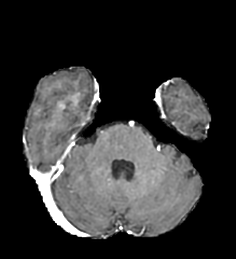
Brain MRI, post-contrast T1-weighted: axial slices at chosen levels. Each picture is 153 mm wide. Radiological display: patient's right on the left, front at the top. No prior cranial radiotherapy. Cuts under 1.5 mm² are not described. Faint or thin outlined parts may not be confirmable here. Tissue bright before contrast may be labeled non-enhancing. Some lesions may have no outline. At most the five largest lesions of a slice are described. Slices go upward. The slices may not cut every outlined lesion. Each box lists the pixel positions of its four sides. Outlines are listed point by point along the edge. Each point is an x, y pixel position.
Slice 1: No metastasis is outlined at this level.
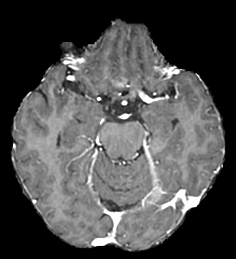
Slice 2: No metastasis recorded here.
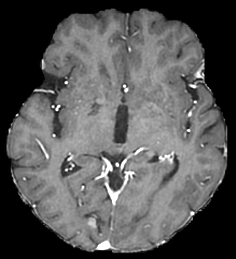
Slice 3: Metastasis in the right occipital lobe, 8 × 7 mm, box left=86, top=218, right=97, bottom=228.
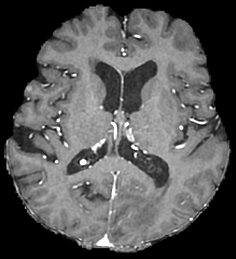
Slice 4: Enhancing nodule in the right frontal lobe, 5 × 4 mm, box left=27, top=85, right=32, bottom=92; faint lesion in the left parieto-occipital region, 5 × 4 mm, box left=122, top=226, right=129, bottom=231.
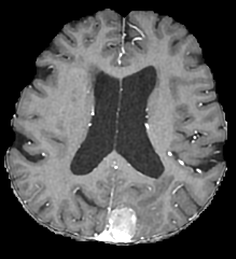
Slice 5: Enhancing mass in the left parieto-occipital region, 26 × 21 mm, box left=107, top=207, right=137, bottom=244.
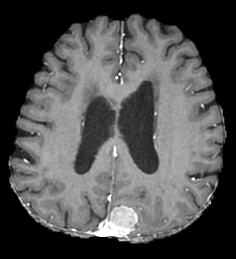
Slice 6: Enhancing metastasis in the left parieto-occipital region, 22 × 20 mm, box left=107, top=205, right=139, bottom=237.
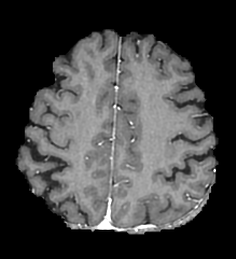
Slice 7: No lesion marked on this slice.
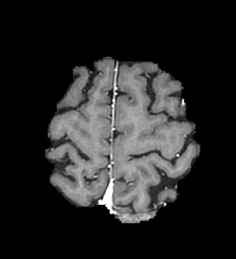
Slice 8: No metastasis is outlined at this level.
Findings: Three metastases are outlined on this exam, with a total volume of 7.4 mL. The largest by volume, 26 × 21 mm, is in the left parieto-occipital region.
Impression: Multiple brain metastases.